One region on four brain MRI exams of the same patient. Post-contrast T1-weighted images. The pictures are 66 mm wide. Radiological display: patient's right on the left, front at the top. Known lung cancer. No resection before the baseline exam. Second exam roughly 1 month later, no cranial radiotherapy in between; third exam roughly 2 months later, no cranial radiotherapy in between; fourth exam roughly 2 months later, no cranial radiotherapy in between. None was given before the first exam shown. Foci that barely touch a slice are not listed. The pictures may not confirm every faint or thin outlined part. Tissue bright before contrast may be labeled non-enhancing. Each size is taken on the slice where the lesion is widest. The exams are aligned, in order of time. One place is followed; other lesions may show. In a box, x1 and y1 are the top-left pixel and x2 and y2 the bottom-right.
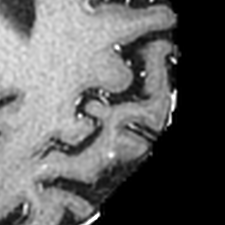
First exam: 3 mm, 0.01 mL, box x1=108 y1=150 x2=117 y2=160.
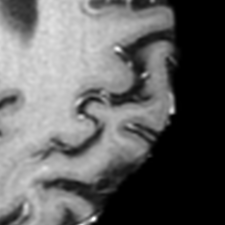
Second exam: no lesion outlined at this place.
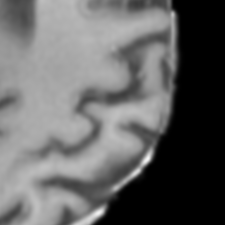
Third exam: no lesion outlined at this place.
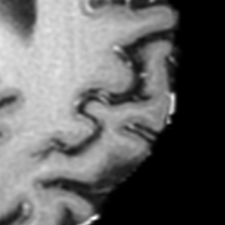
Fourth exam: no lesion outlined at this place.
{"lesion": "lesion in the left parietal lobe", "second exam": "is not outlined any more (3 mm before)", "third exam": "still has no outline", "fourth exam": "still has no outline"}